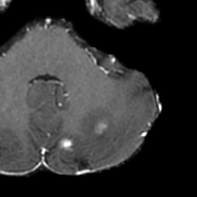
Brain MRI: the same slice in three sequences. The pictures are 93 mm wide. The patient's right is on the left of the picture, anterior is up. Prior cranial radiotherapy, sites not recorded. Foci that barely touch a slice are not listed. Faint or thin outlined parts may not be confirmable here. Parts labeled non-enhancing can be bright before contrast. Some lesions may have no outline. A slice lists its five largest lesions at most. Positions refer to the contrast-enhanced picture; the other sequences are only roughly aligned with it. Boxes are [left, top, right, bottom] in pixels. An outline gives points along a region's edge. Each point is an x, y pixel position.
T1-weighted post-gadolinium image.
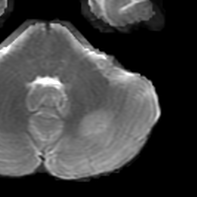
T2-weighted image.
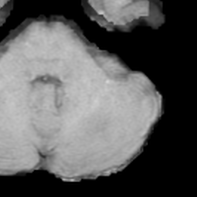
Unenhanced T1-weighted image.
Findings: An enhancing lesion, 9 × 7 mm, lies in the left medial cerebellum. Position: outline 61,137 68,137 74,141 74,152 64,151 59,147 59,139. An enhancing metastasis in the left cerebellar hemisphere measures 4 mm. Surrounding edema measures 16 × 13 mm on this slice. In the picture: box [99, 123, 108, 130].
Impression: Multiple brain metastases.